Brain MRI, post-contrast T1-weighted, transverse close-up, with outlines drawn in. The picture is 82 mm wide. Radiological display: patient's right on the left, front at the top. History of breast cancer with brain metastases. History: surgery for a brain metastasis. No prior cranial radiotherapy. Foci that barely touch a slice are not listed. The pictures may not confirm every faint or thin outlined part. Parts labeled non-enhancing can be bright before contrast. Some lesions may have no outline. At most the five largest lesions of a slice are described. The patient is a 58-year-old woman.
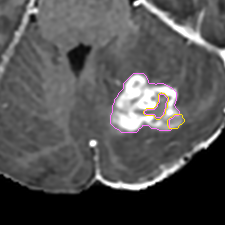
Magenta: tumor; yellow: surgical cavity.
- A resection cavity of 11 × 8 mm lies near the tentorium on the left.
- Enhancing tissue at the cavity margin, 26 × 24 mm, lies in the left cerebellar hemisphere.